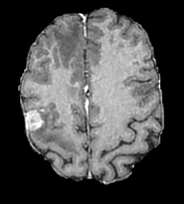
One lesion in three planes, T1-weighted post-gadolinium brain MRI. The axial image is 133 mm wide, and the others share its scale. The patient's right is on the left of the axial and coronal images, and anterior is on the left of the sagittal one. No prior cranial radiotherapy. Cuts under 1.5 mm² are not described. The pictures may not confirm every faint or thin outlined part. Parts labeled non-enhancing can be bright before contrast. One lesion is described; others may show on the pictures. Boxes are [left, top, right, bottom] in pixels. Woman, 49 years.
Axial: 17 × 15 mm, box [25, 110, 44, 132].
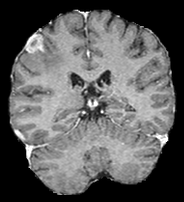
Coronal: 17 × 15 mm, box [25, 34, 44, 54].
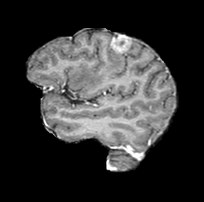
Sagittal: 17 × 14 mm, box [110, 35, 132, 54].
- The images show an enhancing lesion in the right frontal lobe.
- It measures 17 × 15 mm in the axial plane and 15 mm in total height, with a volume of 1.7 mL.